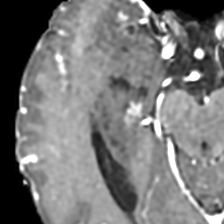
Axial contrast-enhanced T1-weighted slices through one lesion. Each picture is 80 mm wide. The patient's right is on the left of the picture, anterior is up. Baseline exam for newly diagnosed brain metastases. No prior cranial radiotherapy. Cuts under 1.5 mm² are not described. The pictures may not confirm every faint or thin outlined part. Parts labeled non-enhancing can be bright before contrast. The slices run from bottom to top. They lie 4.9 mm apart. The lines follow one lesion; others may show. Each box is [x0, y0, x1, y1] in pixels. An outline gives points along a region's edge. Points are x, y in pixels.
Slice 1: the lesion has no outline here.
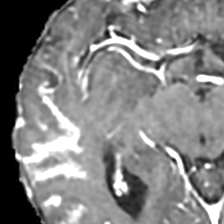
Slice 2: 9 × 6 mm, outline 86,67 90,69 90,72 88,74 88,84 86,86 86,91 82,93 82,88 77,85 73,74 77,73 82,76 84,74.
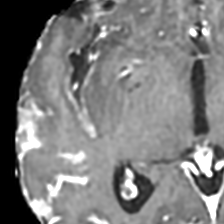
Slice 3: 53 × 20 mm in two parts, faint, parts at outline 94,64 96,69 86,86 84,100 88,115 96,130 95,139 76,121 76,111 62,91 66,73 73,69 67,89 72,94 79,109 81,110 80,88 and outline 70,49 73,49 73,52 72,54 68,54 67,51.
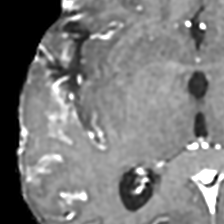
Slice 4: 52 × 31 mm in eight parts, largest parts at outline 46,153 56,153 64,159 61,163 55,161 50,163 49,167 52,172 38,173 37,176 41,179 40,184 27,182 25,169 29,166 36,168 46,162 48,160 and outline 55,89 59,90 59,95 66,104 76,112 74,115 70,112 65,124 61,120 58,120 54,127 49,127 45,112 48,110 53,113 60,108 60,105 51,93 and outline 92,116 96,116 96,124 106,136 105,151 98,149 93,144 93,141 99,143 101,140 92,127.
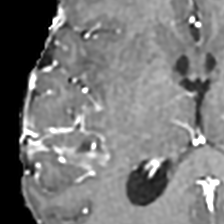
Slice 5: 34 × 26 mm in six parts, largest parts at outline 37,143 44,143 49,151 39,152 33,157 31,163 27,160 27,150 and outline 54,145 68,145 71,147 78,147 78,152 63,153 and outline 80,113 86,114 84,127 88,131 101,133 106,139 104,143 112,157 105,166 101,166 94,159 86,158 86,153 90,151 101,153 102,144 95,136 84,135 77,131 80,126 78,124 73,125 72,122.
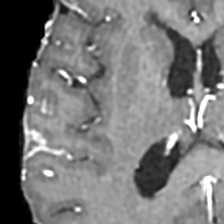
Slice 6: 16 × 6 mm, outline 27,130 42,133 47,138 46,144 51,149 64,149 65,153 59,158 51,153 40,150 34,141 27,139.
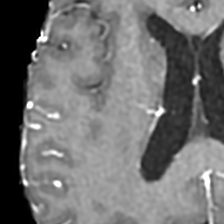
Slice 7: 13 × 8 mm in four parts, largest parts at box [35, 105, 46, 114] and box [36, 124, 41, 129] and box [52, 110, 61, 120].
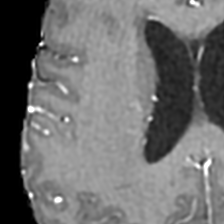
Slice 8: 10 × 8 mm in two parts, parts at outline 32,123 38,123 40,129 30,128 and outline 39,107 51,110 58,119 52,119 47,114 42,114 38,112 37,108.
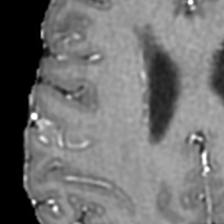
Slice 9: 7 × 5 mm, outline 38,119 49,119 54,125 44,124 42,132 38,132 35,127.
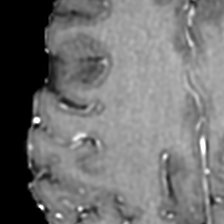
Slice 10: the lesion has no outline here.
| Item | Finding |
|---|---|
| Lesion | enhancing mass in the right cerebral hemisphere |
| Size | 53 × 20 mm axial, 40 mm high, 2.7 mL |